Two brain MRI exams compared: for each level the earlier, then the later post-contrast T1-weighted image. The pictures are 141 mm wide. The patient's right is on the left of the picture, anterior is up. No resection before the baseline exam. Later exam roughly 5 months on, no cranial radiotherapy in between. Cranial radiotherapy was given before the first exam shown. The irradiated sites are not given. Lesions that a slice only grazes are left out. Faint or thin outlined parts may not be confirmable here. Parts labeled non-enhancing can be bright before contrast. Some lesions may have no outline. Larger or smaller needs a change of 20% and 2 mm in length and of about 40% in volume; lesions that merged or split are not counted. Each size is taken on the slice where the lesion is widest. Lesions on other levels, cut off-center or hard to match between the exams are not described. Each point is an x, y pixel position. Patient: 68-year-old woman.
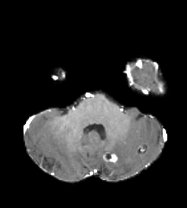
Level 1, earlier: lesion in the left cerebellar hemisphere, 13 mm.
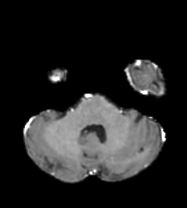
Level 1, later: the lesion in the left cerebellar hemisphere has a volume of 0.007 mL, previously 0.50 mL.
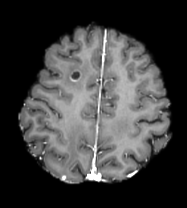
Level 2, earlier: lesion in the right frontal lobe, 12 mm, faint, (75, 75); lesion in the right parieto-occipital region, 5 mm, (63, 177).
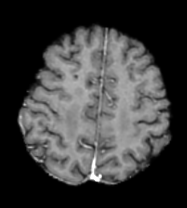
Level 2, later: the lesion in the right frontal lobe is not outlined any more (12 mm before); the lesion in the right parieto-occipital region has no outline now; it measured 5 mm.
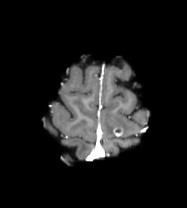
Level 3, earlier: lesion in the left frontoparietal region, 11 mm.
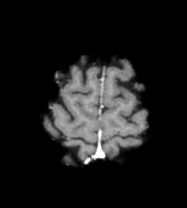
Level 3, later: the lesion in the left frontoparietal region is smaller: 2 mm, previously 11 mm (volume 0.42 to 0.008 mL).
- Among the lesions described: one smaller and two no longer outlined.